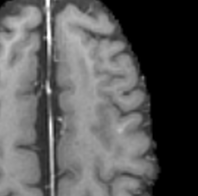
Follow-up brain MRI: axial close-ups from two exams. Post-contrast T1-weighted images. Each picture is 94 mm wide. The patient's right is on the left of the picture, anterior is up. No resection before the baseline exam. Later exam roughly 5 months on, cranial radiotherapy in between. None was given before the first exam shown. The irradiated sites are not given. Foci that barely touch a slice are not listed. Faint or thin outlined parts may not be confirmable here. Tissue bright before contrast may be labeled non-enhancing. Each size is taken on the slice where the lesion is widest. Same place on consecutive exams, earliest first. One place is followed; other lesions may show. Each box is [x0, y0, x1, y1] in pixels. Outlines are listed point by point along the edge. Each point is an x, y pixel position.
First exam: 5 mm, 0.02 mL, faint, box [116, 126, 123, 134].
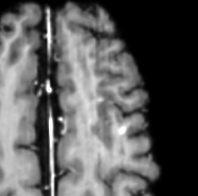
Second exam: 6 × 6 mm, 0.05 mL, outline 122,126 126,130 123,135 119,135 116,132.
The images follow a metastasis in the left frontal lobe. On the second exam, it measures 6 mm against 5 mm before (volume 0.02 to 0.05 mL).